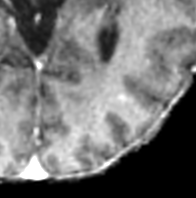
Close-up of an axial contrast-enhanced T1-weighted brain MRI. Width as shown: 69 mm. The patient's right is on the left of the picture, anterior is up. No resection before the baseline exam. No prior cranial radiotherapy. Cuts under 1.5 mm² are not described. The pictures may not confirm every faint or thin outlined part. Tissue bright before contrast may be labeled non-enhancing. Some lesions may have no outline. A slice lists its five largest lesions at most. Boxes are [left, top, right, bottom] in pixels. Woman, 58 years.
- An enhancing nodule in the left parieto-occipital region measures 4 mm. Location in the picture: box [117, 93, 127, 101].